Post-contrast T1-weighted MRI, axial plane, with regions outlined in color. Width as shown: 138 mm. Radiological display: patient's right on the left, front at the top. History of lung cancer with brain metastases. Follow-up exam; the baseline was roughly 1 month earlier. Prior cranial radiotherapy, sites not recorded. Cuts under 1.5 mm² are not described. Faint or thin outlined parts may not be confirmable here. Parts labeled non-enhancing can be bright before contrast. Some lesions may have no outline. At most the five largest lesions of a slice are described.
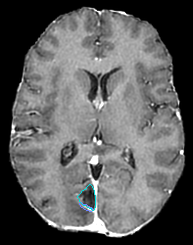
Blue: tumor; cyan: surgical cavity.
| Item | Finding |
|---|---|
| Cavity | in the right parieto-occipital region, 18 × 12 mm |
| Lesion 1 | enhancement along the surgical cavity in the right parieto-occipital region, 10 mm long and up to 3 mm thick |